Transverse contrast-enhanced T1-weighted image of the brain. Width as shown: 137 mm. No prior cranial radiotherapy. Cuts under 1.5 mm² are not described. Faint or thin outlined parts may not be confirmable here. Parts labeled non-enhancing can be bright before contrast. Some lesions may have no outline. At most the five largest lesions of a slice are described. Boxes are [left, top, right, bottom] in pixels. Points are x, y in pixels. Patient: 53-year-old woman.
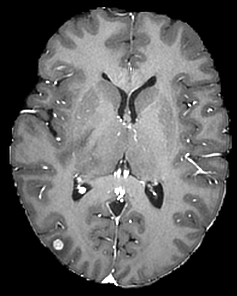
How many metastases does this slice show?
One: 8 × 7 mm in the right parieto-occipital region.
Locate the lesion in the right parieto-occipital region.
Box [53, 239, 64, 250].